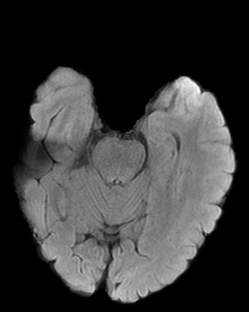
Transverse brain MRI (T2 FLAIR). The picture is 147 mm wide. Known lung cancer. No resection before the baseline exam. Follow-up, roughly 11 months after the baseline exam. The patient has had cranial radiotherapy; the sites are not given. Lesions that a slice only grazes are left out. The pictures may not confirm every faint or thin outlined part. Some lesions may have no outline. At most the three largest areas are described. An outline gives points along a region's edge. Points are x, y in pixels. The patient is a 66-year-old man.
A lesion of 8 × 6 mm in the left temporal lobe has surrounding bright signal, in keeping with edema, over 14 × 10 mm. Extent of the bright signal: outline 183,80 189,80 198,87 199,92 195,95 194,98 191,97 192,92 188,87 186,87 184,89 187,93 184,96 181,95 179,89 177,88 177,83.